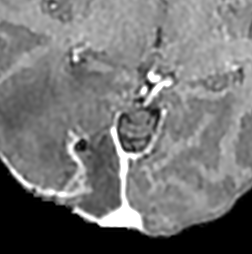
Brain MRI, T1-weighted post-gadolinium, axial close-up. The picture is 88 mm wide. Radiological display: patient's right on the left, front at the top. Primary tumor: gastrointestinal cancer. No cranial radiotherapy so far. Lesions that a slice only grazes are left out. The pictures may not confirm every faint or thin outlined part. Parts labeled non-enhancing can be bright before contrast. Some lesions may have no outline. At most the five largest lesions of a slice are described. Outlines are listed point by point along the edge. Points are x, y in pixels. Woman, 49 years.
- There is a surgical cavity near the tentorium on the right, 31 × 28 mm on this slice. Position: outline 77,135 110,136 119,149 122,205 111,217 87,217 50,196 71,172 65,147.
- There is enhancing tissue at the cavity margin in the right parieto-occipital region, measuring 6 × 3 mm. It is faint on this slice. In the picture: outline 79,127 84,128 86,132 91,139 87,139 86,138 82,137 81,135 77,132 77,129.